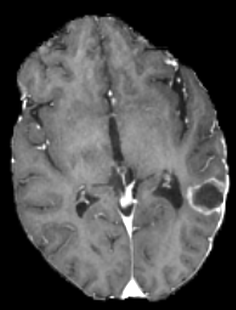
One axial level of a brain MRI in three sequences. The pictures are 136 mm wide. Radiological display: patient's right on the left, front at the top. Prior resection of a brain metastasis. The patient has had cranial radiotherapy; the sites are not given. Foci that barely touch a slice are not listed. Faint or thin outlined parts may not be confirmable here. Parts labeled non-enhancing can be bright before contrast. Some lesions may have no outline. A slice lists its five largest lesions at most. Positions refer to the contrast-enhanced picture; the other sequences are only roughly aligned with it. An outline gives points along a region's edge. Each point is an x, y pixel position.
T1-weighted post-gadolinium image.
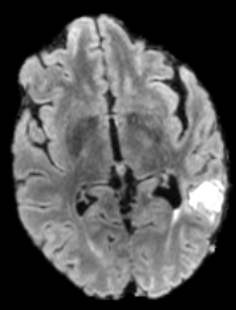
FLAIR image.
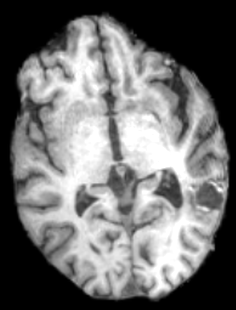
Unenhanced T1-weighted image.
There is a surgical cavity in the left temporal lobe, 22 × 18 mm on this slice. T2/FLAIR-bright signal of 30 × 25 mm, edema or treatment change, borders it. Position: outline (210, 182) (214, 182) (218, 186) (223, 188) (224, 201) (220, 206) (213, 208) (210, 211) (202, 211) (200, 208) (198, 208) (192, 203) (192, 196) (194, 193) (189, 187) (194, 188) (195, 190) (197, 190) (205, 183). Enhancing tissue at the cavity margin, 25 mm long and up to 4 mm thick, lies in the left temporal lobe. The same patch of bright signal touches it. In the picture: outline (210, 176) (223, 181) (227, 194) (223, 211) (204, 216) (188, 206) (186, 191) (188, 186), with a gap at outline (212, 182) (223, 188) (224, 201) (220, 206) (212, 208) (210, 211) (203, 211) (192, 202) (194, 193) (189, 187) (196, 191) (205, 183).